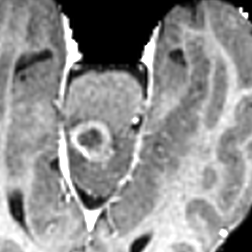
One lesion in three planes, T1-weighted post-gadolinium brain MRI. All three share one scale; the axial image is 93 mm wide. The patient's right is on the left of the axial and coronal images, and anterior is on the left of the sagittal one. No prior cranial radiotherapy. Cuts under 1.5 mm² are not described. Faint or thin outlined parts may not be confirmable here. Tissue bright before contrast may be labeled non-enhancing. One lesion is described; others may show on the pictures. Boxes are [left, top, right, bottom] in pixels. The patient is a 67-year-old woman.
Axial: 16 × 14 mm, box [70, 121, 110, 163].
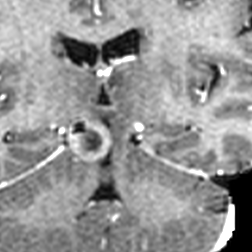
Coronal: 17 × 16 mm, box [67, 121, 112, 163].
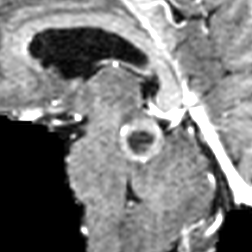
Sagittal: 18 × 17 mm, box [119, 119, 163, 163].
Findings: The images show enhancement along the surgical cavity in the brainstem. It extends over 16 mm in the axial plane and 17 mm in height; volume 1.7 mL. The non-enhancing core makes up 23% of its volume.